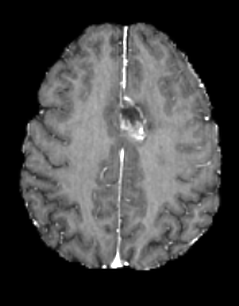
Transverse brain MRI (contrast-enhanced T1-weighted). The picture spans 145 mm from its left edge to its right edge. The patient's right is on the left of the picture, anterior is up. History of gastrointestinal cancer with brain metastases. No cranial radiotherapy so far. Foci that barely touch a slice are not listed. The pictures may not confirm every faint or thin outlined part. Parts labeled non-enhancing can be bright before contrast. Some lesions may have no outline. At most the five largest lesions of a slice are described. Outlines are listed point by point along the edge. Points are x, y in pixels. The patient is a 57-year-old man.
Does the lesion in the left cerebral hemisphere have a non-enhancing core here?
No non-enhancing core is outlined in it.
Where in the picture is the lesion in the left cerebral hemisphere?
Outline (123, 96) (129, 96) (135, 102) (135, 104) (142, 109) (144, 117) (147, 120) (147, 124) (144, 126) (144, 131) (147, 134) (144, 138) (143, 142) (135, 142) (134, 140) (129, 139) (120, 130) (119, 112) (125, 120) (125, 123) (126, 124) (127, 121) (130, 121) (133, 127) (136, 124) (136, 121) (142, 120) (140, 119) (138, 111) (130, 105) (128, 105) (126, 101) (125, 101) (121, 109) (119, 108) (120, 99).